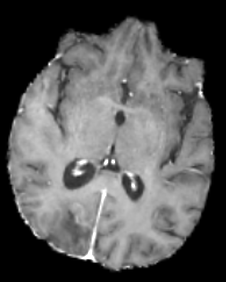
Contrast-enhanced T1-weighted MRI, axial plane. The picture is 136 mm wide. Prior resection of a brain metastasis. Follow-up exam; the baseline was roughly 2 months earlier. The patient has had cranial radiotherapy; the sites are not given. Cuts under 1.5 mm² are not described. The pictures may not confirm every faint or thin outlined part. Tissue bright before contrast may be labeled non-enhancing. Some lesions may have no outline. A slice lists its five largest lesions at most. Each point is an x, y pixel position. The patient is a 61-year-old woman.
Findings: There is a surgical cavity in the right parieto-occipital region, 33 × 27 mm on this slice. Position: (76, 244). There is enhancement along the surgical cavity in the right parieto-occipital region, measuring 16 × 10 mm in two parts. It barely stands out from the surrounding brain here. In the picture: parts at (76, 205) and (76, 220).
Impression: Enhancing tissue at the cavity margin in the right parieto-occipital region.